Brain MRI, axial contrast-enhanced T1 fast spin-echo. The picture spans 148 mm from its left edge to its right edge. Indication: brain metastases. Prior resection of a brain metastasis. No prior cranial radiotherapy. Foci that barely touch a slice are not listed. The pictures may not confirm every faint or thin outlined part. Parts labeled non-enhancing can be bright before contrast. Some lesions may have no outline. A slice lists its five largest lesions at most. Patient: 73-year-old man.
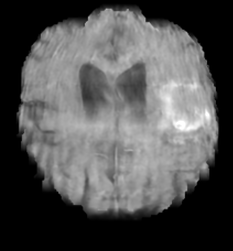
There is a surgical cavity in the left frontal lobe, 31 × 27 mm on this slice. Enhancement along the surgical cavity, 37 × 36 mm in four parts, lies in the left frontal lobe.